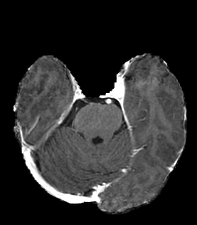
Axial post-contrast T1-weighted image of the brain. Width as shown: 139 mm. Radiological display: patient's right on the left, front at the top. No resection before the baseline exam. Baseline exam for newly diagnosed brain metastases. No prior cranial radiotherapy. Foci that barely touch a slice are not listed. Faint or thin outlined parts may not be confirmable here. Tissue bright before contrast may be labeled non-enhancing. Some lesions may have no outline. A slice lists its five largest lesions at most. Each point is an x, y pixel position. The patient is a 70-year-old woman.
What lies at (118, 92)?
There is a thin, surface-based enhancing metastasis over the left frontotemporal region, measuring 32 mm long and up to 9 mm thick.
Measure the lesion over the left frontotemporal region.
About 32 mm long and up to 9 mm thick.
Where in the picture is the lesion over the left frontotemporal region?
(118, 92).